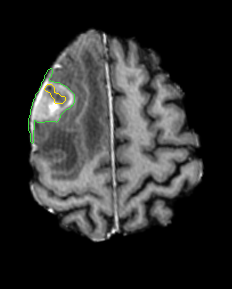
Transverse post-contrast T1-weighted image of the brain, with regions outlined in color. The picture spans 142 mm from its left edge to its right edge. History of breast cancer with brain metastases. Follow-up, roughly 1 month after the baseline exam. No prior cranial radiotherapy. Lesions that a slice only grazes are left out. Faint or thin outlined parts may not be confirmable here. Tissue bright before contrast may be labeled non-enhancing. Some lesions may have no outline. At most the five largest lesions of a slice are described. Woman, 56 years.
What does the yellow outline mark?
The non-enhancing core, 15 × 7 mm.
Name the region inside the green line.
There is an enhancing metastasis in the right frontal lobe, measuring 47 × 24 mm. It has a non-enhancing center.